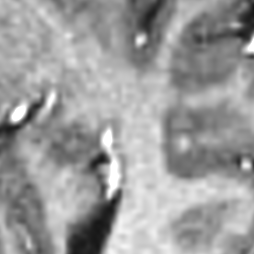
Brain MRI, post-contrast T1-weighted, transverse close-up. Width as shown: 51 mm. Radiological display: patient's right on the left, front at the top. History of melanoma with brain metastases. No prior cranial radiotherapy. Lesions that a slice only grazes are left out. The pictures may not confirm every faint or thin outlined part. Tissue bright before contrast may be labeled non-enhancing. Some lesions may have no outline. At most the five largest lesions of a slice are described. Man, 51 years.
There is an enhancing metastasis in the left temporal lobe, measuring 4 mm.